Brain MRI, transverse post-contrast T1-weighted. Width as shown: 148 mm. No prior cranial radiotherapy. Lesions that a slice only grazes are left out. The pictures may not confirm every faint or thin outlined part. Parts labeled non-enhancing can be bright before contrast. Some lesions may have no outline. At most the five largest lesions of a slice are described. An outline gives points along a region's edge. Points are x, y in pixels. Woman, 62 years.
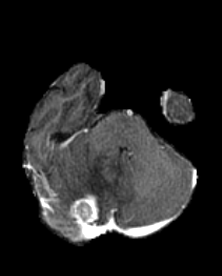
An enhancing mass in the right cerebellar hemisphere measures 24 × 20 mm. Its center does not enhance. Location in the picture: outline 85,193 97,194 99,197 98,218 91,226 83,224 78,225 68,214 74,200 80,198.